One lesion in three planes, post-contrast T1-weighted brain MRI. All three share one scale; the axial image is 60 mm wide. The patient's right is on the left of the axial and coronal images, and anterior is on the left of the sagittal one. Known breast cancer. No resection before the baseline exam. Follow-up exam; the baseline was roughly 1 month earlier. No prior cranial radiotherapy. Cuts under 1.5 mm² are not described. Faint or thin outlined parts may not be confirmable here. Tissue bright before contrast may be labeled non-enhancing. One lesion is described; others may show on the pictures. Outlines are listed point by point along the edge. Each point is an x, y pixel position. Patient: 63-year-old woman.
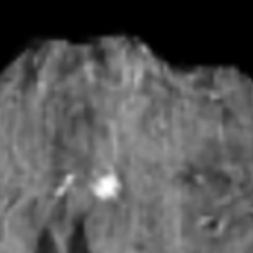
Axial: 8 × 8 mm, outline (111, 166) (122, 189) (115, 199) (98, 199) (89, 184).
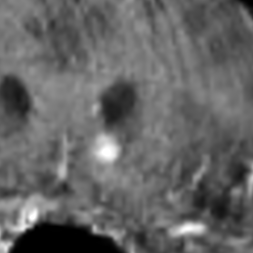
Coronal: 9 × 8 mm, outline (97, 131) (115, 134) (123, 146) (122, 154) (111, 167) (93, 160) (89, 146).
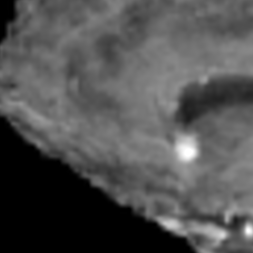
Sagittal: 9 × 8 mm, outline (177, 131) (197, 134) (199, 146) (196, 162) (184, 167) (175, 165) (175, 158) (168, 149) (175, 143).
{"lesion": "enhancing nodule in the left cerebral hemisphere", "size": "8 × 8 mm axial, 8 mm high, 0.21 mL"}